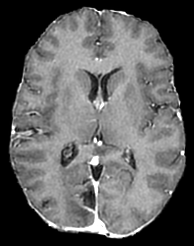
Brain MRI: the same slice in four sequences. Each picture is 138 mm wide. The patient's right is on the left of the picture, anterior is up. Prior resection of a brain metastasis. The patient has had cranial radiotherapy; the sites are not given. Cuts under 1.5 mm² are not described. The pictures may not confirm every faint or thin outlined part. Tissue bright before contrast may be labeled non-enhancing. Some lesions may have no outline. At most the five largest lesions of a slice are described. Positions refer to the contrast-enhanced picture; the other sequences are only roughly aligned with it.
Post-contrast T1-weighted image.
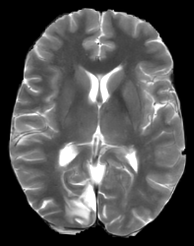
T2-weighted image.
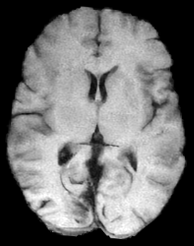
Pre-contrast T1-weighted image.
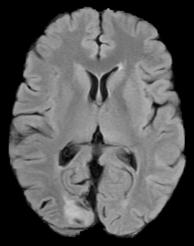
T2 FLAIR image.
There is a surgical cavity in the right parieto-occipital region, 18 × 12 mm on this slice. T2/FLAIR-bright signal of 28 × 18 mm, edema or treatment change, borders it. There is enhancing tissue at the cavity margin in the right parieto-occipital region, measuring 10 mm long and up to 3 mm thick. It lies within the bright signal around the cavity.